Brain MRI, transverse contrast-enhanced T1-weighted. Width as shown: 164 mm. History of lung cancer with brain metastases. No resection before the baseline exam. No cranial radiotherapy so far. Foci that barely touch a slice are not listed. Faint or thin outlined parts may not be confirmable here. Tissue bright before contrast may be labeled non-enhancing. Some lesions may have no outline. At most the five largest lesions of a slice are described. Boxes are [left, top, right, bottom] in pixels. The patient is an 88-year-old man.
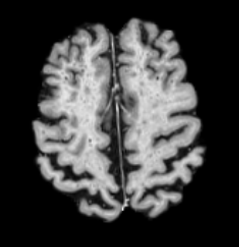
{"lesion 1": "faint lesion in the left frontal lobe, 5 mm; box [126, 113, 132, 117]"}